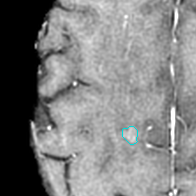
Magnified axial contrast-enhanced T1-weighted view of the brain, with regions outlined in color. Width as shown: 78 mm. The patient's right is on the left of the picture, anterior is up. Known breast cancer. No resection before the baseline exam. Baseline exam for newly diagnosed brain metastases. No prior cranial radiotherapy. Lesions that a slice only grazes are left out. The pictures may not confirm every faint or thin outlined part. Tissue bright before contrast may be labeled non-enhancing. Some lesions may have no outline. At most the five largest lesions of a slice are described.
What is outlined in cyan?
A faint lesion in the right frontal lobe measures 7 × 6 mm.